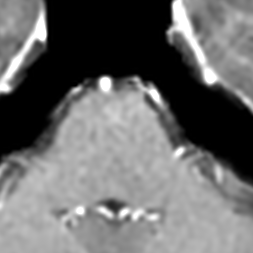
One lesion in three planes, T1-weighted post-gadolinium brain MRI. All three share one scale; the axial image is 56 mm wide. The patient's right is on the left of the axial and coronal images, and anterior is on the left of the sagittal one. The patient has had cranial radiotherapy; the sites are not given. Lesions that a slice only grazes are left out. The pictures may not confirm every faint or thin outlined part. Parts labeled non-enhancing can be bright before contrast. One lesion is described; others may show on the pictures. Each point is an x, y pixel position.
Axial: 6 × 4 mm, faint, (113, 116).
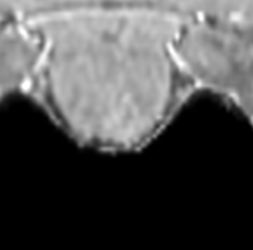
Coronal: 5 mm, faint, (106, 123).
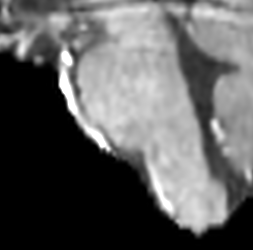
Sagittal: 5 mm, faint, (115, 120).
{"lesion": "metastasis in the brainstem", "size": "6 × 4 mm axial, 3 mm high, 0.03 mL"}